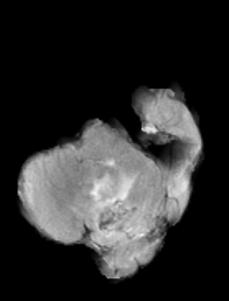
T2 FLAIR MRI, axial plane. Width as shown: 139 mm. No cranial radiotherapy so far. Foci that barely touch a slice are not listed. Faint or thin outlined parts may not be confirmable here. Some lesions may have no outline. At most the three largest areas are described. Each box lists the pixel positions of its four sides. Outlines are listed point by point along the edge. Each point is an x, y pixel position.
Bright signal of 38 × 28 mm borders the surgical cavity in the left cerebellar hemisphere. Extent of the bright signal: outline (119, 170) (125, 171) (128, 174) (136, 174) (136, 183) (133, 186) (131, 195) (128, 198) (132, 207) (128, 208) (120, 201) (113, 198) (111, 193) (105, 189) (102, 189) (100, 186) (97, 186) (94, 189) (93, 199) (99, 203) (99, 208) (97, 209) (97, 212) (93, 213) (91, 216) (86, 210) (89, 207) (89, 204) (92, 202) (92, 198) (89, 191) (92, 188) (93, 179) (99, 179) (105, 173) (114, 177). A further patch of bright signal, 22 × 14 mm, borders the same cavity. Extent of the bright signal: box left=115, top=210, right=144, bottom=237. An area of bright signal 8 × 6 mm across, edema or treatment change, touches no outlined lesion on this slice. Extent of the bright signal: box left=105, top=159, right=118, bottom=169.